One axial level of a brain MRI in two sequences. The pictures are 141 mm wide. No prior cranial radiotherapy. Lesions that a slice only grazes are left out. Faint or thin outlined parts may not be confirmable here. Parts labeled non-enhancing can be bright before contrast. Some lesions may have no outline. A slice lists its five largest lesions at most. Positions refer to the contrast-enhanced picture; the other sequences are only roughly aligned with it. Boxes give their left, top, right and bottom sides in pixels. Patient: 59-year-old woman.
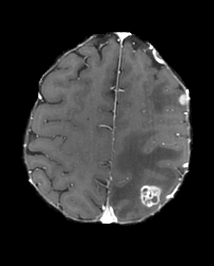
Contrast-enhanced T1-weighted image.
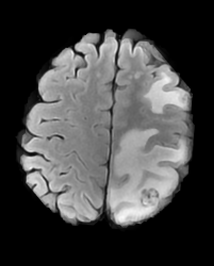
T2 FLAIR image.
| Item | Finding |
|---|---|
| Lesions on this slice | 2 |
| Lesion 1 | metastatic lesion in the left parietal lobe, 17 × 16 mm, non-enhancing center, edema 68 × 48 mm; box left=140, top=185, right=162, bottom=208 |
| Lesion 2 | enhancing metastasis in the left frontal lobe, 9 × 8 mm, edema 28 × 27 mm; box left=178, top=94, right=190, bottom=106 |